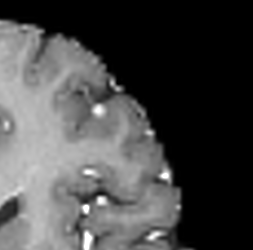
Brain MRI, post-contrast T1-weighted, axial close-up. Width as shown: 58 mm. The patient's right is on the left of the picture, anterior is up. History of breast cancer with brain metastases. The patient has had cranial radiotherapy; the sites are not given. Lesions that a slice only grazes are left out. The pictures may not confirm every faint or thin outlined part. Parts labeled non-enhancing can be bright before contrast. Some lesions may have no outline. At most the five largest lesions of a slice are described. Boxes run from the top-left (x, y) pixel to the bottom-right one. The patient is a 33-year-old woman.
An enhancing lesion, 4 mm, lies in the left frontal lobe. In the picture: box (91, 103) to (107, 116).